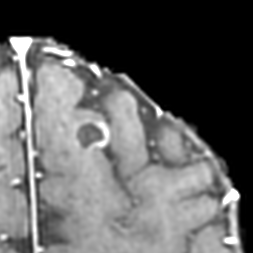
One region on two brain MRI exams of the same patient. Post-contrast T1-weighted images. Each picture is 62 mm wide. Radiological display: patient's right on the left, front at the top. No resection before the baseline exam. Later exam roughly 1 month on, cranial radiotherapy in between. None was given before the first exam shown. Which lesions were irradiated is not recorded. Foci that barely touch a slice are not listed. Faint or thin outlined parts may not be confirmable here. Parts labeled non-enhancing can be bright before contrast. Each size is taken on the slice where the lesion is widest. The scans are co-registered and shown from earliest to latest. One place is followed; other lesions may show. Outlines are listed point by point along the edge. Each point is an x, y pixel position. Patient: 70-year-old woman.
First exam: 10 × 8 mm, 0.42 mL, outline 83,119 104,120 111,127 111,142 99,151 74,145 71,126.
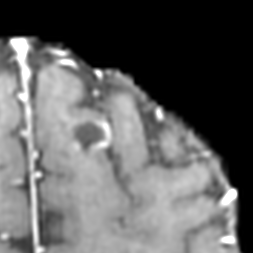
Second exam: 11 × 10 mm, 0.46 mL, outline 89,117 104,117 111,124 111,142 107,148 89,151 71,147 71,120.
Target: a metastasis in the left frontal lobe. On the second exam, it measures 11 mm against 10 mm before (volume 0.42 to 0.46 mL).